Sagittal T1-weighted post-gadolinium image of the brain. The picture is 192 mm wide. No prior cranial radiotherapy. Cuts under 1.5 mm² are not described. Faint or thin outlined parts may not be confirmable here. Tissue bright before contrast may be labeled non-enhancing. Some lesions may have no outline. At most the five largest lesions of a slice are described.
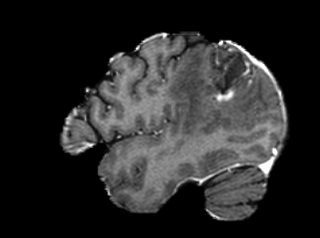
A resection cavity of 27 × 15 mm lies in the left parietal lobe. There is enhancing tissue at the cavity margin in the left parietal lobe, measuring 15 × 9 mm. In the left parieto-occipital region there is enhancing tissue at the cavity margin, 8 × 5 mm.